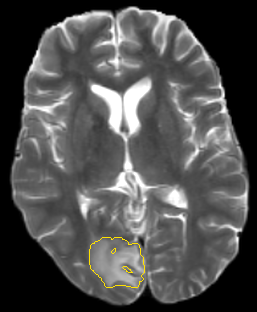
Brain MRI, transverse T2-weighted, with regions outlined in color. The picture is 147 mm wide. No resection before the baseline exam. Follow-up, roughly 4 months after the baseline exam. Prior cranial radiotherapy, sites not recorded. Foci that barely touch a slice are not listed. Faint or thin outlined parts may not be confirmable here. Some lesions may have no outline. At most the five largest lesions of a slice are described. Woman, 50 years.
Yellow: edema.